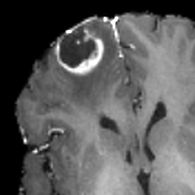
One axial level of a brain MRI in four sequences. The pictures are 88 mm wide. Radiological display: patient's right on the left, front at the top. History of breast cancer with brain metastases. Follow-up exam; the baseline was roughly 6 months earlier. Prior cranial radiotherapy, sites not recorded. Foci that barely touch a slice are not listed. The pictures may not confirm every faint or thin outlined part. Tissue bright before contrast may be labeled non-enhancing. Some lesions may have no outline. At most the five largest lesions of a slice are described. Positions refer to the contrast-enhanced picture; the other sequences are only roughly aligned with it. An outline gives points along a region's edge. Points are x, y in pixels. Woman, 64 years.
Post-contrast T1-weighted image.
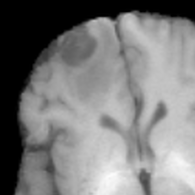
Unenhanced T1-weighted image.
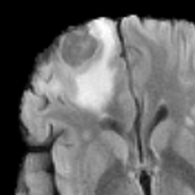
T2 FLAIR image.
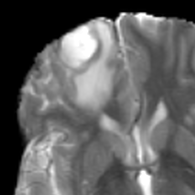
T2-weighted image.
A ring-enhancing lesion, 24 × 20 mm, lies in the right frontal lobe. It is ring-enhancing. T2/FLAIR-bright signal around it, in keeping with edema, spans 46 × 33 mm. Position: outline 85,28 104,42 104,57 92,72 74,75 58,65 54,47 60,38.